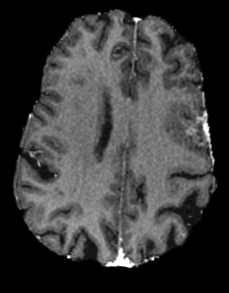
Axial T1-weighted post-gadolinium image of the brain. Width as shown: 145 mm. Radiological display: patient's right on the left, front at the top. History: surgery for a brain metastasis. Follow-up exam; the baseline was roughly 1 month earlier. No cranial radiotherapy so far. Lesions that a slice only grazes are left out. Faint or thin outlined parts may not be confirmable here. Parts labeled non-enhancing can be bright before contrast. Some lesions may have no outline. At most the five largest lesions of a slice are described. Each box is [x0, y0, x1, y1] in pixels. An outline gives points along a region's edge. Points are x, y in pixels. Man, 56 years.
There is a surgical cavity in the left frontal lobe, 12 × 6 mm on this slice. Position: outline 199,123 203,124 203,129 206,134 206,138 203,142 199,142 196,136 197,125. A metastasis in the left parietal lobe measures 2 mm. Location in the picture: box [182, 234, 185, 237]. Enhancement along the surgical cavity in the left frontal lobe measures 20 mm long and up to 6 mm thick. Position: outline 197,116 204,116 210,133 210,139 204,147 196,145 194,139 185,133 185,129 195,122, except outline 200,123 203,124 203,129 206,134 206,138 203,142 199,142 196,136 197,126.